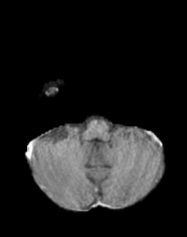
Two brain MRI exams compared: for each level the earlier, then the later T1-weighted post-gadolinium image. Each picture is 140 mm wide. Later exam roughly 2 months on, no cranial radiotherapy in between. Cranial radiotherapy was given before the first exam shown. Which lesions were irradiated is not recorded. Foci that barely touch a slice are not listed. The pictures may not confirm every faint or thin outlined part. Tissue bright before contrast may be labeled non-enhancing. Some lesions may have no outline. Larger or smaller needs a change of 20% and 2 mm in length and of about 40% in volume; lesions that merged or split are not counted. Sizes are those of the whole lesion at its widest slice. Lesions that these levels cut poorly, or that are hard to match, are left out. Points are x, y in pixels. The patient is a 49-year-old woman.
Level 1, earlier: no lesion outlined.
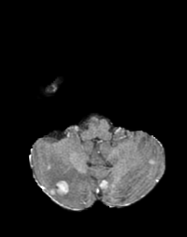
Level 1, later: the lesion in the right cerebellar hemisphere was not there before and measures 18 mm, parts at (52, 191) and (62, 188); the lesion in the cerebellum near the midline has newly appeared (8 mm), (103, 184); the lesion in the left cerebellar hemisphere was not there before and measures 5 mm, (151, 161); the lesion in the right cerebellar hemisphere has newly appeared (3 mm), (48, 166).
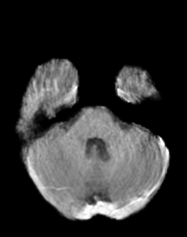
Level 2, earlier: no lesion outlined.
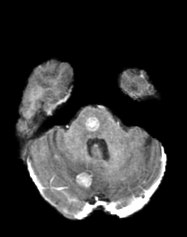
Level 2, later: the lesion in the right cerebellar hemisphere is new, measuring 13 mm, (84, 179); the lesion in the brainstem has newly appeared (12 mm), (92, 123).
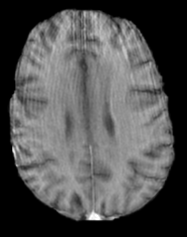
Level 3, earlier: no lesion outlined.
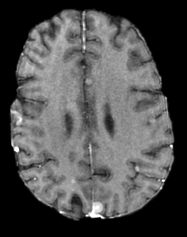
Level 3, later: the lesion in the paramedian parieto-occipital region was not there before and measures 9 mm, (97, 206); the lesion in the left frontoparietal region was not there before and measures 6 mm, (152, 120); the lesion in the right parietal lobe has newly appeared (4 mm), (73, 180); the lesion in the left parietal lobe is new, measuring 3 mm, (136, 168).
Among the lesions described: ten new.